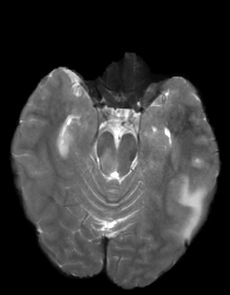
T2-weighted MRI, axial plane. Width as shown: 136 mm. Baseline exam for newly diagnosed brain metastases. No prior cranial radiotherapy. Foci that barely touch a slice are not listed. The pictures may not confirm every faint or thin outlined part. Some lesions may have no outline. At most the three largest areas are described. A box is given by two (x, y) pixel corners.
Findings: An area of bright signal 42 × 28 mm across, in keeping with edema, touches no outlined lesion on this slice. Extent of the bright signal: box (171, 171)-(213, 241). An area of bright signal 18 × 12 mm across, in keeping with edema, touches no outlined lesion on this slice. Extent of the bright signal: box (57, 128)-(76, 158). Edema of 16 × 12 mm is seen at this level, with no outlined lesion in it. Extent of the bright signal: box (100, 148)-(119, 175).